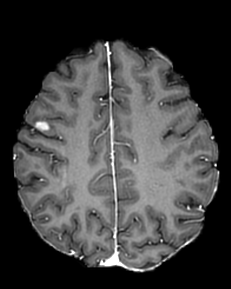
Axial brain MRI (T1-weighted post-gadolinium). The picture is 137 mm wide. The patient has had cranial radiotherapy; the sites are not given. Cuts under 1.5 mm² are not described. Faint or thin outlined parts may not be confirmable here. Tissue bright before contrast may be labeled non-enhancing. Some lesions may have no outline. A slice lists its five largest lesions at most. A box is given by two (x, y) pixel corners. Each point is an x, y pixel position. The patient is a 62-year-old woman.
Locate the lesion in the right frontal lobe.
Box (35, 120)-(49, 132).
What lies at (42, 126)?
An enhancing lesion in the right frontal lobe measures 9 × 7 mm.